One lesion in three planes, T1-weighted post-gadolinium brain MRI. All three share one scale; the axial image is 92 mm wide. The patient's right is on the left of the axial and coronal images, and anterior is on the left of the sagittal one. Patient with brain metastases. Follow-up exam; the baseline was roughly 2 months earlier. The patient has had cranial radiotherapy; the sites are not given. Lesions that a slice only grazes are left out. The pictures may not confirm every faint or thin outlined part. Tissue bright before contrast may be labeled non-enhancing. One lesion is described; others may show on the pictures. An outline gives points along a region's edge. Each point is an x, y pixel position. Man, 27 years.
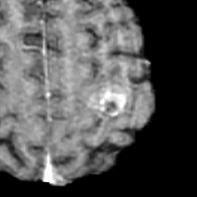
Axial: 23 × 16 mm, outline (108, 83) (110, 86) (127, 86) (131, 90) (131, 101) (118, 116) (103, 119) (86, 110) (85, 101).
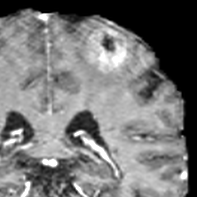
Coronal: 27 × 22 mm, outline (104, 28) (122, 34) (126, 40) (119, 42) (131, 46) (131, 65) (123, 78) (113, 85) (103, 83) (86, 62) (91, 34) (99, 31) (107, 35).
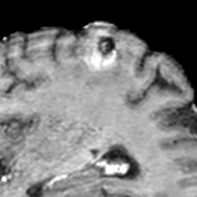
Sagittal: 27 × 17 mm, outline (98, 29) (106, 30) (109, 37) (116, 39) (118, 66) (116, 74) (103, 84) (90, 85) (86, 81) (87, 75) (83, 69) (85, 63) (82, 57) (87, 52) (86, 48) (93, 43) (88, 38) (92, 37).
The images show a lesion in the left frontoparietal region. It measures 23 × 16 mm in the axial plane and 27 mm in total height, with a volume of 4.0 mL. The part labeled non-enhancing makes up 88% of its volume.